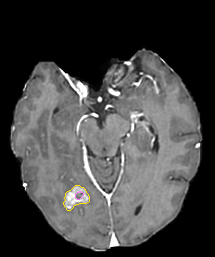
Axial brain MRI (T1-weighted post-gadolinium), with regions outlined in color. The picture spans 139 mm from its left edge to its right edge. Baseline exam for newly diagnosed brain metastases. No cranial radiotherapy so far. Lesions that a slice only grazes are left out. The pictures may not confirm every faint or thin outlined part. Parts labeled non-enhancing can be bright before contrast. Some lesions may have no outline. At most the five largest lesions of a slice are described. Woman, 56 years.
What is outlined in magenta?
The non-enhancing core, 5 × 4 mm.
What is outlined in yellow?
An enhancing metastasis in the right temporo-occipital region measures 18 × 15 mm. It is partly non-enhancing.